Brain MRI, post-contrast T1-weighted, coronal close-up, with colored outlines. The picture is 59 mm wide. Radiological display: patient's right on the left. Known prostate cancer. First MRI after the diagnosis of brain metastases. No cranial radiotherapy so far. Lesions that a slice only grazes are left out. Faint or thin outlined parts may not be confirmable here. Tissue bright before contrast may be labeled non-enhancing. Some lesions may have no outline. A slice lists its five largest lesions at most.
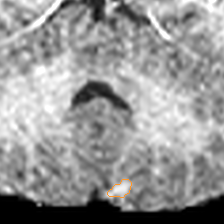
Orange: tumor.
In the left medial cerebellum there is a metastasis, 7 × 4 mm.